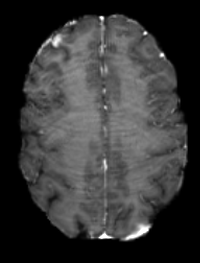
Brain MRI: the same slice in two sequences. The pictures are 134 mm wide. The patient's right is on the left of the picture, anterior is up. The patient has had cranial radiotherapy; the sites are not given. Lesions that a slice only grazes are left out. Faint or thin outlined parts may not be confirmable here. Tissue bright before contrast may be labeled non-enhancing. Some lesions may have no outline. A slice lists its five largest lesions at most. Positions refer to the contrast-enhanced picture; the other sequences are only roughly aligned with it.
T1-weighted post-gadolinium image.
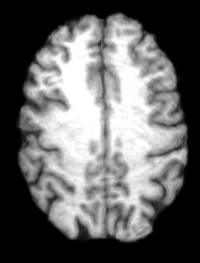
Unenhanced T1-weighted image.
Findings: Three lesions are outlined on this slice. A metastasis, 8 × 5 mm, lies in the right frontal lobe. An enhancing nodule in the right parieto-occipital region measures 5 × 4 mm. Over the left parieto-occipital region there is a plaque-like enhancing deposit, 21 mm long and up to 7 mm thick.
Impression: Multiple brain metastases.